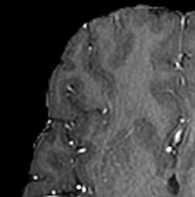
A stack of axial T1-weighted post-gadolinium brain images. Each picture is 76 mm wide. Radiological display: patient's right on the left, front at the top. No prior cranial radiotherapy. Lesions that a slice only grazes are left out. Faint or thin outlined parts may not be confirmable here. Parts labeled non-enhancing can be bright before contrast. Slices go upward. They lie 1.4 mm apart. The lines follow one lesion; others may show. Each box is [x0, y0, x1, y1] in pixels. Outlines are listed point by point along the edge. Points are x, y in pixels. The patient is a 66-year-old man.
Slice 1: the lesion has no outline here.
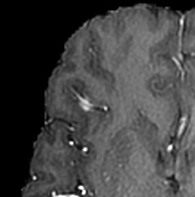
Slice 2: 7 × 6 mm, outline 83,95 87,95 88,97 93,101 93,104 90,104 89,105 93,108 93,111 84,111 79,108 79,101 84,102 86,104 87,103 87,102 84,100.
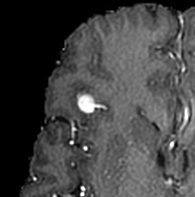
Slice 3: 9 × 8 mm, outline 83,93 93,95 97,101 93,113 83,113 77,105 77,97.
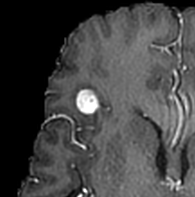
Slice 4: 10 × 9 mm, outline 84,89 94,92 99,102 96,112 91,115 79,113 75,105 75,96.
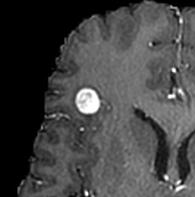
Slice 5: 12 × 11 mm, outline 84,86 93,88 102,99 102,107 96,113 79,113 75,109 75,94.
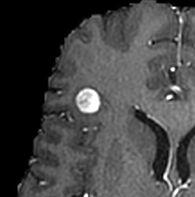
Slice 6: 12 × 11 mm, outline 81,88 93,88 100,95 102,109 96,114 81,113 75,105 75,96.
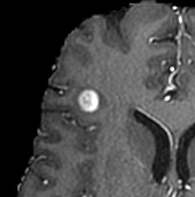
Slice 7: 10 × 8 mm, outline 83,91 97,92 101,104 94,116 80,108 79,95.
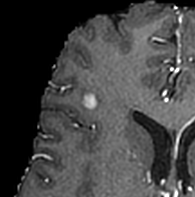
Slice 8: 8 × 6 mm, outline 85,93 93,93 97,96 99,103 97,111 86,109 81,103.
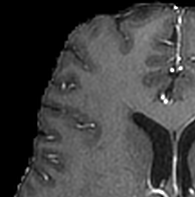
Slice 9: 3 mm, faint, box [93, 104, 99, 112].
The images show a metastasis in the right frontal lobe. It measures 12 × 11 mm in the axial plane and 10 mm in total height, with a volume of 0.57 mL. About 7% of the lesion does not enhance.